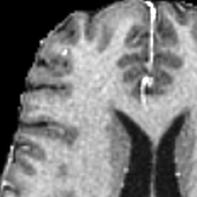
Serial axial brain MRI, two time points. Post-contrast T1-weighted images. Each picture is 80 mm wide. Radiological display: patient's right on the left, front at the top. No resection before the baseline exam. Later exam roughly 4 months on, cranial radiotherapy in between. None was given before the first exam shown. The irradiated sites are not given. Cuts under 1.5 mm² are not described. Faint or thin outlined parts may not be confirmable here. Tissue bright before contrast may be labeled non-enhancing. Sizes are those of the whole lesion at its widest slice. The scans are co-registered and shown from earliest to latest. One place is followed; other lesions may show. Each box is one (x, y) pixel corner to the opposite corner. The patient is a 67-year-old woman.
First exam: 3 mm, 0.008 mL in two parts, box (61, 49) to (67, 55).
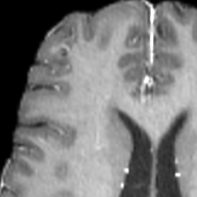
Second exam: 5 mm, 0.04 mL in three parts, faint, parts at box (66, 58) to (71, 60) and box (61, 42) to (70, 49).
Findings: A metastasis in the right frontal lobe is followed. On the second exam, it has a volume of 0.04 mL, previously 0.008 mL.